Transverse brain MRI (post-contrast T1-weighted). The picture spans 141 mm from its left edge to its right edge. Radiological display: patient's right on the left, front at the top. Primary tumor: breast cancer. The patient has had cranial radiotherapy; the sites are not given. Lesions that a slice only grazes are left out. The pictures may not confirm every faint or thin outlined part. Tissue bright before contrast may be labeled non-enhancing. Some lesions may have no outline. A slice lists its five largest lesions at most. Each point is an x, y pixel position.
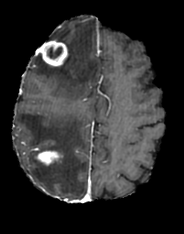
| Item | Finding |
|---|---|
| Lesions on this slice | 2 |
| Lesion 1 | enhancing mass in the right parietal lobe, 23 × 14 mm; (47, 157) |
| Lesion 2 | enhancing mass in the right frontal lobe, 22 × 21 mm, rim-enhancing; (54, 53) |